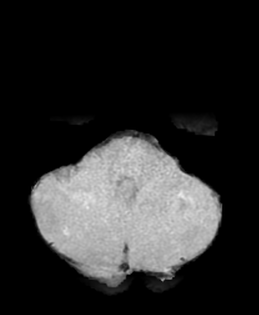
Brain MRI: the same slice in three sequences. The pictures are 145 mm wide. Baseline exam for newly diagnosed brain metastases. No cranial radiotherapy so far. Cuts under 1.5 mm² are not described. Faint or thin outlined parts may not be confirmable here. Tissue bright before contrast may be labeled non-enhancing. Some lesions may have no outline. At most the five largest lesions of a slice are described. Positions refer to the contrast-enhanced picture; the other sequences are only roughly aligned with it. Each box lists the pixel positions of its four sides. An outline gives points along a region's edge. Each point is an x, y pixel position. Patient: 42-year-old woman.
Pre-contrast T1-weighted image.
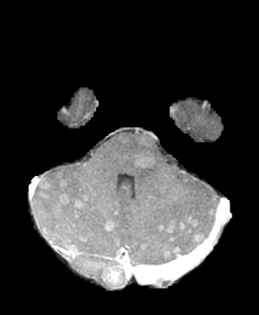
T1-weighted post-gadolinium image.
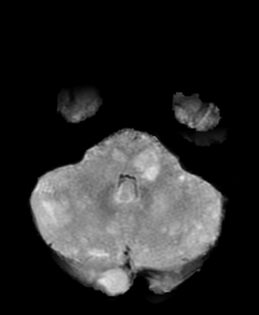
FLAIR image.
A lesion, 62 × 32 mm in 16 parts, lies in the right cerebellar hemisphere. It barely stands out from the surrounding brain here. Edema of 33 × 22 mm is outlined next to it on this slice. Position: largest parts at outline (38, 203) (41, 204) (40, 207) (48, 215) (51, 215) (51, 218) (48, 217) (45, 219) (42, 218) (41, 215) (38, 215) (37, 214) (36, 210) (37, 209) (37, 204) and box left=74, top=195, right=89, bottom=209 and box left=105, top=220, right=115, bottom=232. An enhancing metastasis near the tentorium on the right measures 12 × 10 mm. Edema of 8 × 4 mm is outlined next to it on this slice. Position: box left=102, top=270, right=122, bottom=289. There is a lesion in the left posterior fossa, measuring 12 × 8 mm in two parts. Its enhancement is faint at this level. T2/FLAIR-bright signal around it, in keeping with edema, spans 18 × 15 mm. Location in the picture: parts at box left=135, top=155, right=138, bottom=158 and box left=137, top=155, right=155, bottom=167. In the left cerebellar hemisphere there is a poorly enhancing lesion, 43 × 35 mm in 13 parts. Bright T2/FLAIR signal (edema) of 18 × 16 mm is outlined beside it. In the picture: largest parts at outline (156, 240) (158, 244) (169, 243) (170, 246) (173, 248) (178, 246) (181, 248) (181, 252) (179, 252) (177, 255) (173, 253) (171, 257) (165, 260) (161, 250) (158, 250) (155, 247) and box left=166, top=220, right=175, bottom=234 and box left=186, top=215, right=197, bottom=227. A faint lesion in the left cerebellar hemisphere measures 4 mm. In the picture: box left=209, top=210, right=215, bottom=215.